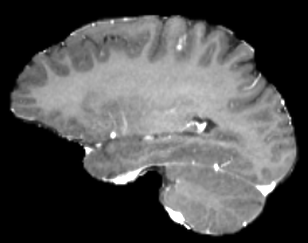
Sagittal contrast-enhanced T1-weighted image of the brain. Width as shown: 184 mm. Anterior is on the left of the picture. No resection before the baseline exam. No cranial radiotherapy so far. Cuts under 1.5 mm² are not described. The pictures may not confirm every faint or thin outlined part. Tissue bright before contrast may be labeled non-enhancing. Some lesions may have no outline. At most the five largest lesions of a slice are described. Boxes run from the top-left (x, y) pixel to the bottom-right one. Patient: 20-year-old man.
An enhancing nodule, 11 × 6 mm, lies in the left frontoparietal region. Position: box (175, 34) to (187, 50).